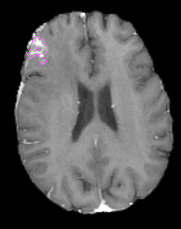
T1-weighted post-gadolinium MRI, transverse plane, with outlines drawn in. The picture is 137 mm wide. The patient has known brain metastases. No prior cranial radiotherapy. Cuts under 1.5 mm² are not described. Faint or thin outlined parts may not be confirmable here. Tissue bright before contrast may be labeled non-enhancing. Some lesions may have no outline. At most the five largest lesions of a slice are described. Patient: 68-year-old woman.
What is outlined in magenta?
Enhancement along the surgical cavity, 21 × 16 mm, lies in the right frontal lobe.